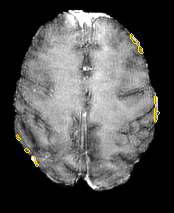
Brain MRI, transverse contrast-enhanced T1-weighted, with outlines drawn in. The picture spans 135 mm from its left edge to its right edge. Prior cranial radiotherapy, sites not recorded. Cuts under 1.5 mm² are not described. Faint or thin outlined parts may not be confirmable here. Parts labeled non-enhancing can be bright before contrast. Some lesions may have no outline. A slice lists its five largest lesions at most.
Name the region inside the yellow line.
In the right parietal region there is a faint lesion, 2 mm. A sheet-like enhancing lesion, 16 mm from end to end in two parts, lies over the right frontoparietal region. A thin, surface-based enhancing metastasis, 17 mm from end to end in two parts, lies over the left frontal region. A sheet-like enhancing lesion, 20 mm long and up to 3 mm thick, lies over the left frontal region.